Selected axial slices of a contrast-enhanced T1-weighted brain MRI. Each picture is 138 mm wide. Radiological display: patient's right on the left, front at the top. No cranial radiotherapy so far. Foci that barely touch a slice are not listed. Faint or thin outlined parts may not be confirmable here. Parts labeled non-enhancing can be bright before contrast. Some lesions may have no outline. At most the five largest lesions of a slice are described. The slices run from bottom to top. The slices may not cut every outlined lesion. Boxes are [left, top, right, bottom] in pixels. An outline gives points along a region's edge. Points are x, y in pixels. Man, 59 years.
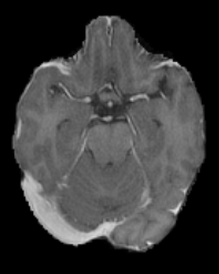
Slice 1: No metastasis recorded here.
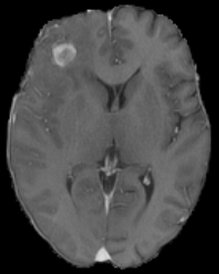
Slice 2: Surgical cavity in the right frontal lobe, 19 × 16 mm.
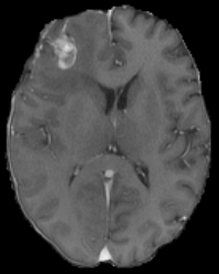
Slice 3: Surgical cavity in the right frontal lobe, 32 × 19 mm.
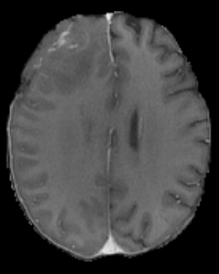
Slice 4: Surgical cavity in the right frontal lobe, 17 × 14 mm.
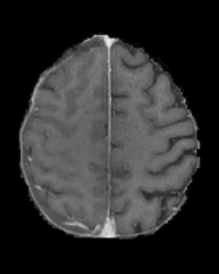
Slice 5: No lesion marked on this slice.
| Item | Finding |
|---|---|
| Metastases | none outlined |
| Cavity | in the right frontal lobe, 32 × 20 mm, with no outlined tumor touching it |